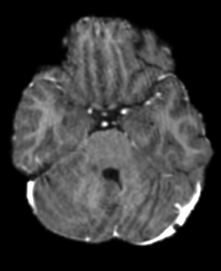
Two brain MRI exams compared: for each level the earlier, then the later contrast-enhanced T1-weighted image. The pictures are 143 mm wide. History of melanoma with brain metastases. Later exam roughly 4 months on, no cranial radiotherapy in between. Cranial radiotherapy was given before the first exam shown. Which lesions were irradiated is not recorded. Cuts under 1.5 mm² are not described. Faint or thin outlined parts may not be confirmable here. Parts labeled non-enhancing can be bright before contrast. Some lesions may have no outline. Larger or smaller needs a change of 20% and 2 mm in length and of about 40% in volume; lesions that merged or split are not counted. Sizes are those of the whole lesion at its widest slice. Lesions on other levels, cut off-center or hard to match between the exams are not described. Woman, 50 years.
Level 1, earlier: no lesion outlined.
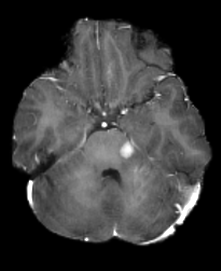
Level 1, later: the lesion in the left side of the brainstem has newly appeared (12 mm).
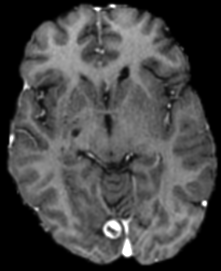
Level 2, earlier: lesion near the tentorium on the right, 14 mm.
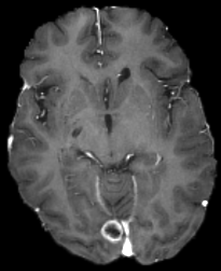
Level 2, later: the lesion near the tentorium on the right is larger: 17 mm, previously 14 mm (volume 1.0 to 1.7 mL).
Outlined metastases on the whole exam: one earlier, two now. Their total volume went from 1.0 to 2.2 mL. Among the lesions described: one larger and one new.